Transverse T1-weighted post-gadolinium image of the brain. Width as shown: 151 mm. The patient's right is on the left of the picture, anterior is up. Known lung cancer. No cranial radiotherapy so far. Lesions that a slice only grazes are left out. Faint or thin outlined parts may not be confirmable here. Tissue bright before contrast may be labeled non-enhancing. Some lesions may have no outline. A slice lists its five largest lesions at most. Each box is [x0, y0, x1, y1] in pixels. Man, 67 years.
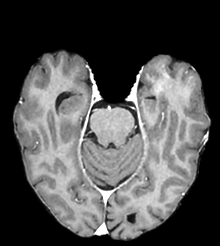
{"lesion 1": "largely non-enhancing lesion in the left occipital lobe, 11 × 9 mm; box [124, 211, 138, 224]"}